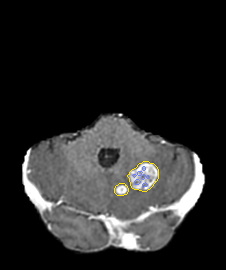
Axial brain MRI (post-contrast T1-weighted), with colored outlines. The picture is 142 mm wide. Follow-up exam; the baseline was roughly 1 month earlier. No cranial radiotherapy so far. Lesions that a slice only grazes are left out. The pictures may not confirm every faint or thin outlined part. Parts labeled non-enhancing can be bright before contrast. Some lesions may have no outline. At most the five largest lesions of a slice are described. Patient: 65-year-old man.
Yellow: tumor; blue: non-enhancing core.
Two lesions are outlined on this slice. A metastasis in the left medial cerebellum measures 9 × 7 mm. An enhancing metastasis, 20 × 16 mm, lies in the left posterior fossa. It is partly non-enhancing.